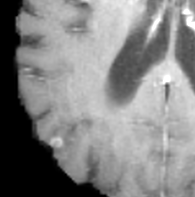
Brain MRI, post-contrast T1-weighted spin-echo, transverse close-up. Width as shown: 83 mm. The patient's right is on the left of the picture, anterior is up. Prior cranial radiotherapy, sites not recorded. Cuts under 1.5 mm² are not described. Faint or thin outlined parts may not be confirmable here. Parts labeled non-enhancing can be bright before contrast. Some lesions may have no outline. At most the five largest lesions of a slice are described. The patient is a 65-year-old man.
An enhancing nodule, 5 × 5 mm, lies in the right parietal lobe.